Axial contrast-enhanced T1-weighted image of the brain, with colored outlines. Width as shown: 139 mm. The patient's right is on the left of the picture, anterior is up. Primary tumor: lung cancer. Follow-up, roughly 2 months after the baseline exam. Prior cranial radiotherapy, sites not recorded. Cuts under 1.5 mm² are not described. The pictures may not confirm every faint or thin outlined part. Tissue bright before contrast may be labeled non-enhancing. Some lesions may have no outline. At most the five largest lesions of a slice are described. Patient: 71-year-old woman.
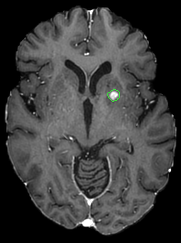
Green: tumor.
Findings: There is a metastatic lesion in the left deep gray matter, measuring 9 × 9 mm.